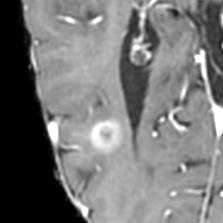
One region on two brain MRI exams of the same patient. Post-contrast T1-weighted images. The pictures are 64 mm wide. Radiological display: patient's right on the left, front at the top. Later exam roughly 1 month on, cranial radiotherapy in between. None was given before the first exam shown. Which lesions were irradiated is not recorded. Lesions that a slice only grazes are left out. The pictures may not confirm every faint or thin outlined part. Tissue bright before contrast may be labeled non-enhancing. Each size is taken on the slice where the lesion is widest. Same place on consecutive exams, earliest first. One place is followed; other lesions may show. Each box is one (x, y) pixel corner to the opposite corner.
First exam: 11 × 11 mm, 0.57 mL, box (90, 119) to (122, 153).
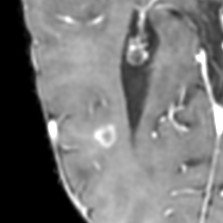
Second exam: 8 × 6 mm, 0.20 mL, box (95, 124) to (117, 149).
- A lesion in the right temporo-occipital region is followed.
- On the second exam, it has shrunk from 11 to 8 mm (volume 0.57 to 0.20 mL).